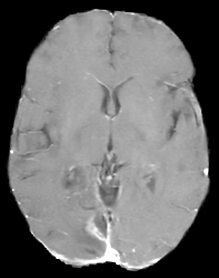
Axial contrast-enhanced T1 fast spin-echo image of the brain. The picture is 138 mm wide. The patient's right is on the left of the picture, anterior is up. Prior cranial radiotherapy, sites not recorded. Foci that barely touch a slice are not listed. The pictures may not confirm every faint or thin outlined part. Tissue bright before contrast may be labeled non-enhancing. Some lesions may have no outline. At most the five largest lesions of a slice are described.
A resection cavity of 15 × 10 mm lies in the right parieto-occipital region. There is enhancing tissue at the cavity margin in the right parieto-occipital region, measuring 15 mm long and up to 5 mm thick.